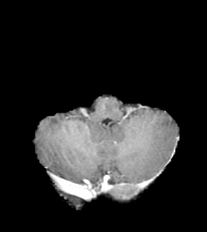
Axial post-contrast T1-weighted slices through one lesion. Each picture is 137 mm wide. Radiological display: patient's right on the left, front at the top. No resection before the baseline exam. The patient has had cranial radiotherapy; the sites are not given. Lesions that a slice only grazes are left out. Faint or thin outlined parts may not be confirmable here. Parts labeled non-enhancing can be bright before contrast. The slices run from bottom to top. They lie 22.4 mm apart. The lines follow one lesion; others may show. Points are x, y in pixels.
Slice 1: 27 mm from end to end in three parts, parts at (124, 198) and (136, 193) and (150, 181).
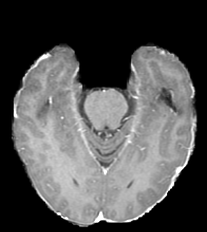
Slice 2: 88 mm from end to end in three parts, parts at (190, 151) and (192, 121) and (192, 130).
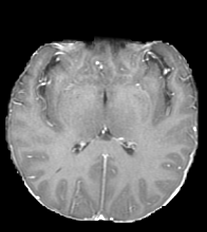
Slice 3: 104 mm from end to end in six parts, largest parts at (128, 221) and (156, 209) and (177, 189).
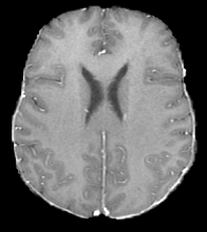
Slice 4: 101 mm long and up to 4 mm thick, (191, 161).
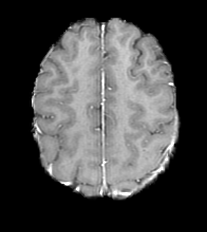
Slice 5: 82 mm from end to end in three parts, parts at (176, 132) and (175, 90) and (175, 99).
There is a sheet-like enhancing lesion over the left cerebral hemisphere. It extends over 104 mm in the axial plane and 112 mm in height; volume 19 mL.